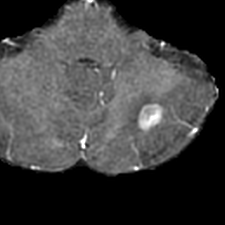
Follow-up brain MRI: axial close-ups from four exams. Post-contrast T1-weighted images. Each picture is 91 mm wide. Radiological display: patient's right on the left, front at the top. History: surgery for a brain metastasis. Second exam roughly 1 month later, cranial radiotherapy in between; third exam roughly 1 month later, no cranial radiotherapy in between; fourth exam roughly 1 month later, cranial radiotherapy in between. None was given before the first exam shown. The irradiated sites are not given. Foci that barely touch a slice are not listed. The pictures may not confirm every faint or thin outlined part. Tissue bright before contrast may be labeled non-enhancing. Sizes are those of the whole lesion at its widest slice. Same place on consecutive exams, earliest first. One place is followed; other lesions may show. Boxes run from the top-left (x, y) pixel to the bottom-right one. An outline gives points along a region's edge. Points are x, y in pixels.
First exam: no lesion outlined at this place.
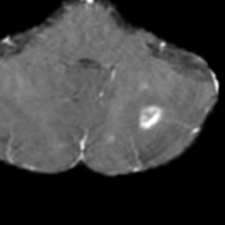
Second exam: no lesion outlined at this place.
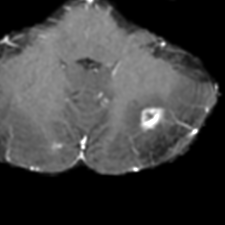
Third exam: 3 mm, 0.01 mL, faint, box (102, 97) to (109, 104).
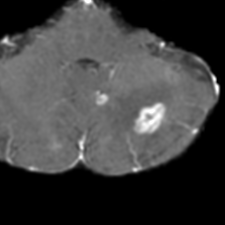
Fourth exam: 7 × 5 mm, 0.10 mL, outline 102,92 107,92 111,100 107,104 98,106 95,103 95,96.
- Target: a metastasis in the left medial cerebellum.
- On the second exam, it has no outline yet.
- On the third exam, it was not there before and measures 3 mm.
- On the fourth exam, it has grown from 3 to 7 mm (volume 0.01 to 0.10 mL).